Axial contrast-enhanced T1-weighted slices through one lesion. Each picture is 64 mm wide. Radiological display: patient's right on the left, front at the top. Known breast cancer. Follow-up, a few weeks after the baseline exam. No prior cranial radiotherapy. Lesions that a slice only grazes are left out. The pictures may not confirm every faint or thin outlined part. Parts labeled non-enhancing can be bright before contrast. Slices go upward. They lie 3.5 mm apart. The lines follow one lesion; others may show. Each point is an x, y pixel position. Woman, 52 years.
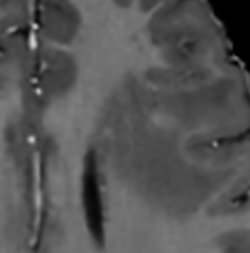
Slice 1: the lesion has no outline here.
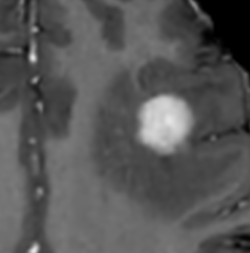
Slice 2: 17 × 16 mm, (166, 121).
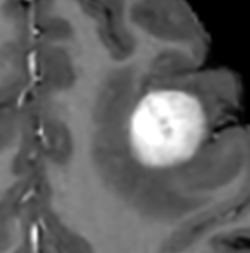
Slice 3: 22 × 20 mm, (166, 128).
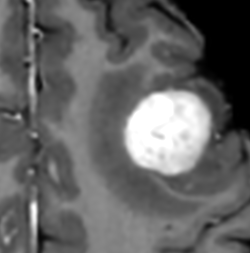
Slice 4: 26 × 23 mm, (169, 131).
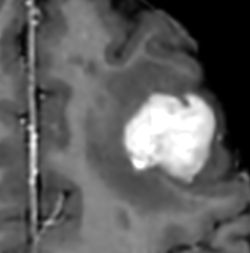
Slice 5: 26 × 24 mm, (175, 132).
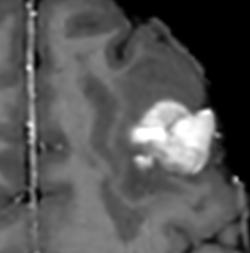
Slice 6: 24 × 22 mm, (181, 138).
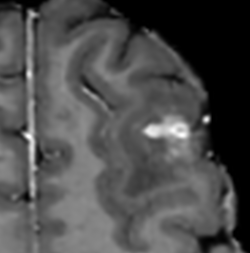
Slice 7: 16 × 13 mm, (181, 137).
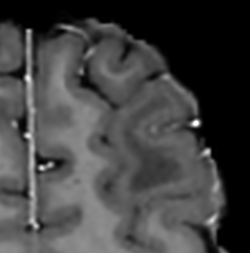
Slice 8: the lesion has no outline here.
The images show an enhancing metastasis in the left frontal lobe. Overall size: 26 × 24 mm axially, 23 mm craniocaudally; volume 6.4 mL.